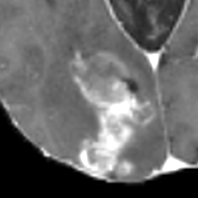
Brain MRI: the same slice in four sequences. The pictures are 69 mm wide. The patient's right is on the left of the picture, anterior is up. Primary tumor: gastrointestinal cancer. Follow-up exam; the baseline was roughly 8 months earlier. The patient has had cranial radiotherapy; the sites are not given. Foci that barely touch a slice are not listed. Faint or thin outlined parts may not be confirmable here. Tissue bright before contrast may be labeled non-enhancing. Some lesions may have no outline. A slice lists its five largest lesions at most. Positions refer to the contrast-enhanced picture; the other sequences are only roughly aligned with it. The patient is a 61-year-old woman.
T1-weighted post-gadolinium image.
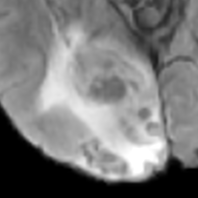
T2 FLAIR image.
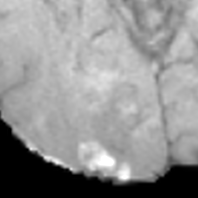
Pre-contrast T1-weighted image.
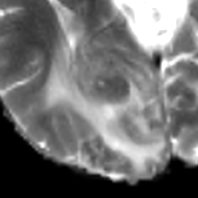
T2-weighted image.
Findings: In the right parieto-occipital region there is an enhancing lesion, 48 × 33 mm. It has a part labeled non-enhancing. Bright T2/FLAIR signal (edema or treatment change) of 59 × 42 mm surrounds it.
Impression: Enhancing mass in the right parieto-occipital region.